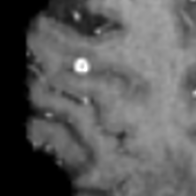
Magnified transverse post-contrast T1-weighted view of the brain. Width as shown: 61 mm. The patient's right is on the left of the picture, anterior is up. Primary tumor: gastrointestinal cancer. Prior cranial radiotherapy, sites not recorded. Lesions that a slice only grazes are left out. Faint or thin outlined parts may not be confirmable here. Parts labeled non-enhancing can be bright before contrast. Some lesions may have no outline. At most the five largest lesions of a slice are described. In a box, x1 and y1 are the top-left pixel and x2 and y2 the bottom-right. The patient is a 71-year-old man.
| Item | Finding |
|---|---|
| Lesion 1 | enhancing lesion in the right frontal lobe, 7 × 6 mm; box x1=75 y1=55 x2=91 y2=76 |